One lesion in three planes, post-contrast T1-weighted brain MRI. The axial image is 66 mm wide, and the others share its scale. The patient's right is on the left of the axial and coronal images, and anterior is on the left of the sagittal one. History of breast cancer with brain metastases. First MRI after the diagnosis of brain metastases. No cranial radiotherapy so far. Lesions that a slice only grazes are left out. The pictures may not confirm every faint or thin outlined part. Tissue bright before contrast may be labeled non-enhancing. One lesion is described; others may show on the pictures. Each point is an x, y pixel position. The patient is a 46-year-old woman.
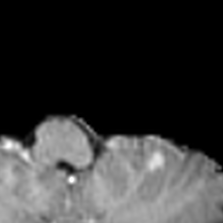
Axial: 8 × 6 mm, (156, 161).
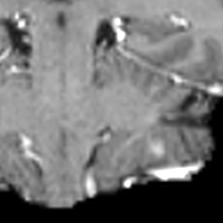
Coronal: 6 × 6 mm, (157, 150).
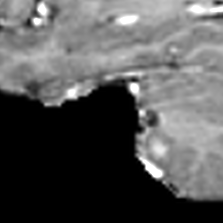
Sagittal: 7 × 5 mm, (158, 148).
Findings: There is a metastasis in the left cerebellar hemisphere. It measures 8 × 6 mm in the axial plane and 5 mm in total height, with a volume of 0.09 mL.